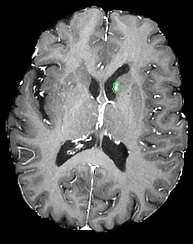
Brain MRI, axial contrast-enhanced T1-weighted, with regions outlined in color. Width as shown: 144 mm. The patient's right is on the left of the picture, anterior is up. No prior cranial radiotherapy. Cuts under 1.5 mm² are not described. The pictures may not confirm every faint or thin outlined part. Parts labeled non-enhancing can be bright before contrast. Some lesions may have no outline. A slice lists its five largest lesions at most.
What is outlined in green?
In the left deep gray matter there is a metastasis, 8 × 6 mm.